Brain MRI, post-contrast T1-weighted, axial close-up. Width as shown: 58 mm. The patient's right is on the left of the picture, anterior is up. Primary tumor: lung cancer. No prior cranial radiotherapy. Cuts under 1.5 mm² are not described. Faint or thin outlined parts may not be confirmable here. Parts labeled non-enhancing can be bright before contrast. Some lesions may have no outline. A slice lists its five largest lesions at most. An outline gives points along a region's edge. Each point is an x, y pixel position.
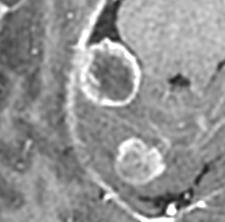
- A centrally non-enhancing metastasis in the right temporal lobe measures 9 × 5 mm in the part shown. A non-enhancing core lies within it. Location in the picture: outline 0,0 28,1 0,21.
- A ring-enhancing lesion near the tentorium on the right measures 19 × 17 mm. It is ring-enhancing. Location in the picture: outline 93,41 126,45 143,68 143,92 123,111 80,95 73,63.
- A metastatic lesion, 14 × 12 mm, lies in the right posterior fossa. Its center does not enhance. Position: outline 127,137 154,144 163,153 167,170 160,179 128,186 119,178 113,156 119,143.